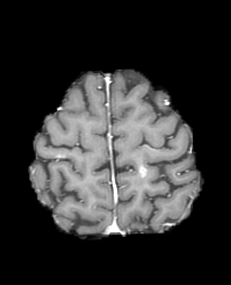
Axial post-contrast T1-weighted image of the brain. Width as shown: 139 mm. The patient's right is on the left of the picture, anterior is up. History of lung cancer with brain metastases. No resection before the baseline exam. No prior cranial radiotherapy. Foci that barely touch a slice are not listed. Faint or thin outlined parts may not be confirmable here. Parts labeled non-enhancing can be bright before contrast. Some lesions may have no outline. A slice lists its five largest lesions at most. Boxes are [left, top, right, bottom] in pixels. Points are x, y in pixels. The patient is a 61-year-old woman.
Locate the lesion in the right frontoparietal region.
Box [56, 154, 66, 159].
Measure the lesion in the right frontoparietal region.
About 6 × 3 mm.